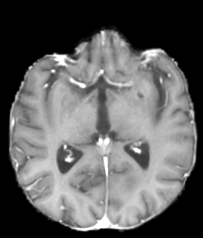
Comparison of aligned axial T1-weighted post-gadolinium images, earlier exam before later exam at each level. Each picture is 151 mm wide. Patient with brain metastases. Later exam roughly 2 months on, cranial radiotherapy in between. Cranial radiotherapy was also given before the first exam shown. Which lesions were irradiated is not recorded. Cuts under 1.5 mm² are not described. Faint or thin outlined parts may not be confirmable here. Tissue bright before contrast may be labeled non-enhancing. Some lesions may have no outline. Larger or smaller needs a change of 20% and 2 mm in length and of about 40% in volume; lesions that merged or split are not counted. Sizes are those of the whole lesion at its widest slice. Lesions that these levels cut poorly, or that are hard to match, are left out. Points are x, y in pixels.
Level 1, earlier: lesion in the right parieto-occipital region, 4 mm, (61, 207).
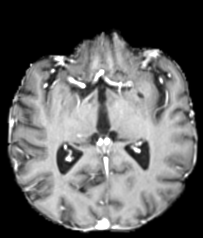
Level 1, later: the lesion in the right parieto-occipital region measures 6 mm, previously 4 mm (volume 0.04 to 0.02 mL), (60, 207).
Lesions described: one.